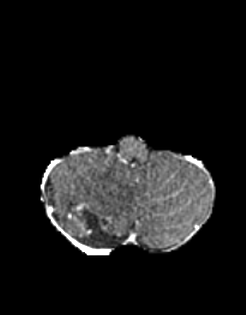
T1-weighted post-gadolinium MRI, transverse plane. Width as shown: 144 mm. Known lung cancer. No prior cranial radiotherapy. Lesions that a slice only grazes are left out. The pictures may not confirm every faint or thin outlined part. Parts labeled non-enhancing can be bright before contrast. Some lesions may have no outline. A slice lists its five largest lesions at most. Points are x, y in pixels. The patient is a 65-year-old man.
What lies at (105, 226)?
Enhancing tissue at the cavity margin in the right cerebellar hemisphere measures 3 mm.